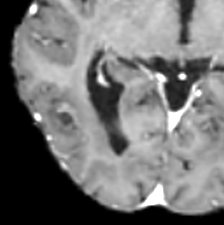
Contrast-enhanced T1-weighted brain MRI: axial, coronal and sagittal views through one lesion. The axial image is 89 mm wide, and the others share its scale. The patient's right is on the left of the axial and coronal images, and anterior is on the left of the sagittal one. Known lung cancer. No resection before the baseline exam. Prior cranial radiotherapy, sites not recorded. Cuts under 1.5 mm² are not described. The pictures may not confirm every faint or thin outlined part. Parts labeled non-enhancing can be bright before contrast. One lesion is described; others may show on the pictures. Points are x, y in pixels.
Axial: 9 × 6 mm, faint, (65, 106).
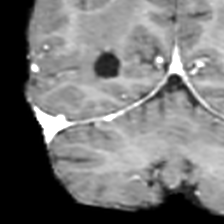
Coronal: 8 × 3 mm, faint, (61, 73).
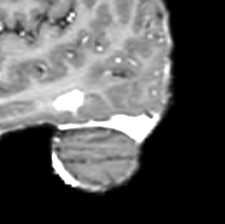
Sagittal: 4 mm, faint, (107, 73).
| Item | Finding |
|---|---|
| Lesion | enhancing nodule in the right temporo-occipital region |
| Size | 9 × 6 mm axial, 3 mm high, 0.05 mL |